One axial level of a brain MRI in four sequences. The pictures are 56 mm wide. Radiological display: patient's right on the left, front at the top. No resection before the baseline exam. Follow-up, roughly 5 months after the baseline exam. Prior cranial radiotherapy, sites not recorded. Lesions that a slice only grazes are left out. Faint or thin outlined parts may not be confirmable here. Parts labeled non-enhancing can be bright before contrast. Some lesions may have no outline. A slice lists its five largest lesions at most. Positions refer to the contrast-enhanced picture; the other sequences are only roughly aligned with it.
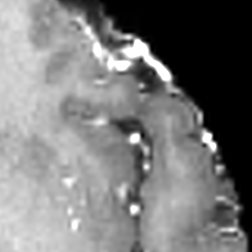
Post-contrast T1-weighted image.
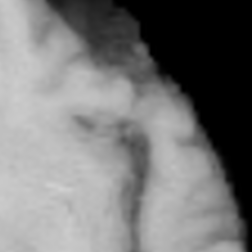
Pre-contrast T1-weighted image.
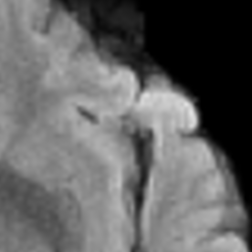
FLAIR image.
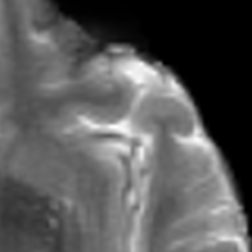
T2-weighted image.
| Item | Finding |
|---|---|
| Lesion 1 | metastasis in the left insular region, 5 × 3 mm |